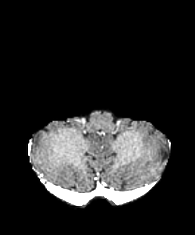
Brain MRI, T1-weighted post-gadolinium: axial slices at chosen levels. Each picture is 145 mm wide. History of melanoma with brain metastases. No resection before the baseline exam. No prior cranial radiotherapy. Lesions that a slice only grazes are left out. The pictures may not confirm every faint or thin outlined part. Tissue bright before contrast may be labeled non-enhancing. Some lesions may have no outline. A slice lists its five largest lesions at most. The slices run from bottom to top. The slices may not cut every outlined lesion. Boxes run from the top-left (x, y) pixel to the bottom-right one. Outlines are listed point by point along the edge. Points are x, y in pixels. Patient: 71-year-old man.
Slice 1: No metastasis is outlined at this level.
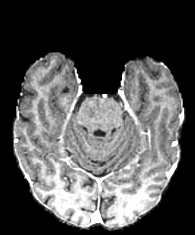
Slice 2: No lesion marked on this slice.
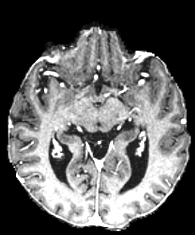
Slice 3: No metastasis recorded here.
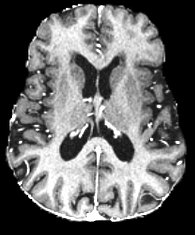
Slice 4: No metastasis recorded here.
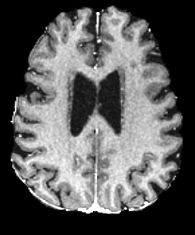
Slice 5: No metastasis is outlined at this level.
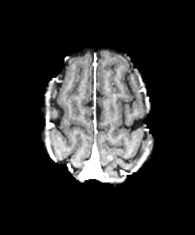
Slice 6: Enhancing lesion in the left frontoparietal region, 5 × 5 mm.
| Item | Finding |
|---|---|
| Metastasis | single, 5 × 5 mm in the left frontoparietal region, 0.05 mL |